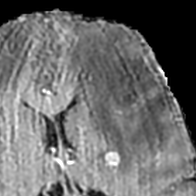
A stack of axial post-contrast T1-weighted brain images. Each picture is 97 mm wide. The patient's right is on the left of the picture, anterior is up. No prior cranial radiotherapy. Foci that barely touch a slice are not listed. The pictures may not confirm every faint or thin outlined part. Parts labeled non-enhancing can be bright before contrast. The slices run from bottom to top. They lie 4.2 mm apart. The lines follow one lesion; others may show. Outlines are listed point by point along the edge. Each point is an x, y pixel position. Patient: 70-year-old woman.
Slice 1: the lesion has no outline here.
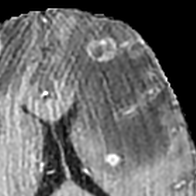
Slice 2: 16 × 12 mm, outline (102, 38) (112, 38) (117, 43) (117, 51) (114, 57) (108, 62) (94, 61) (87, 53) (87, 47) (91, 41).
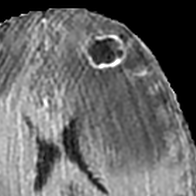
Slice 3: 23 × 20 mm, with a non-enhancing core, outline (100, 32) (119, 34) (127, 47) (127, 58) (115, 69) (93, 69) (81, 51) (84, 41).
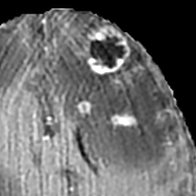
Slice 4: 26 × 25 mm, with a non-enhancing core, outline (107, 25) (124, 34) (131, 54) (121, 69) (100, 76) (91, 71) (81, 53) (87, 35).
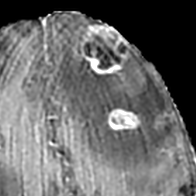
Slice 5: 28 × 24 mm, with a non-enhancing core, outline (95, 24) (115, 28) (131, 45) (130, 58) (117, 73) (100, 76) (80, 56) (80, 41) (88, 26).
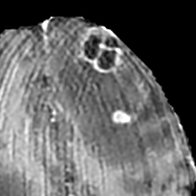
Slice 6: 27 × 22 mm, with a non-enhancing core, outline (90, 26) (104, 26) (122, 43) (124, 63) (116, 73) (98, 73) (79, 58) (79, 40).
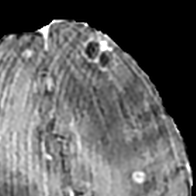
Slice 7: 21 × 16 mm, with a non-enhancing core, outline (96, 32) (110, 39) (119, 56) (117, 67) (109, 72) (98, 70) (81, 55) (82, 43).
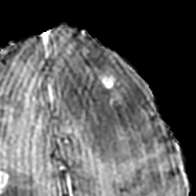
Slice 8: the lesion has no outline here.
{"lesion": "ring-enhancing lesion in the left frontal lobe", "size": "28 × 24 mm axial, 27 mm high, 8.6 mL", "non-enhancing core": "44%"}